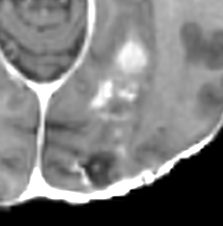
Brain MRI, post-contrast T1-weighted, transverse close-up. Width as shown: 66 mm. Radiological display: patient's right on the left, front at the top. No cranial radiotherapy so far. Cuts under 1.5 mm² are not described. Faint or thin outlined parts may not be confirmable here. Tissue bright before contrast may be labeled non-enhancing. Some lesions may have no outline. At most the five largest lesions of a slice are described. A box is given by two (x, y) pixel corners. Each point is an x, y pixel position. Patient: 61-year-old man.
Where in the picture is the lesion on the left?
Box (82, 177)-(87, 182).
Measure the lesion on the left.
About 2 mm.
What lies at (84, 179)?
Enhancing tissue at the cavity margin on the left measures 2 mm.